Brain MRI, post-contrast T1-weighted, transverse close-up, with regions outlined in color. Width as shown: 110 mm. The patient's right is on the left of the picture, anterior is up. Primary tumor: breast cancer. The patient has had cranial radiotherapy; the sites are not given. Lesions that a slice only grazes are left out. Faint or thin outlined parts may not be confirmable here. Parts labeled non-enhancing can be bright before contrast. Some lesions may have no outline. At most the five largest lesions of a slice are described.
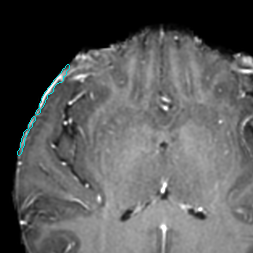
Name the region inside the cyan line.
There is a sheet-like enhancing lesion over the right frontotemporal region, measuring 45 mm from end to end in two parts.